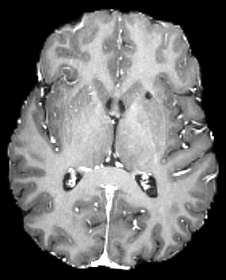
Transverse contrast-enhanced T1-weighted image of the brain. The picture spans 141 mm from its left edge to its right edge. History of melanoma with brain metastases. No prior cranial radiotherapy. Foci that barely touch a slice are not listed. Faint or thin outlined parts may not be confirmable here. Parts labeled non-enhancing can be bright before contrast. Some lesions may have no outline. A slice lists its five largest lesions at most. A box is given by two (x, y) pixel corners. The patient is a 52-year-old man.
Findings: An enhancing lesion, 2 mm, lies in the left deep gray matter. Location in the picture: box (150, 90)-(152, 93). A faint lesion in the left fronto-insular region measures 2 mm. Location in the picture: box (167, 82)-(170, 84).
Impression: Multiple brain metastases.